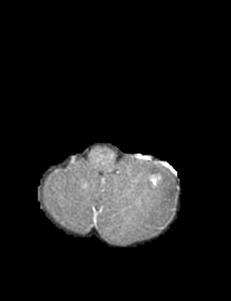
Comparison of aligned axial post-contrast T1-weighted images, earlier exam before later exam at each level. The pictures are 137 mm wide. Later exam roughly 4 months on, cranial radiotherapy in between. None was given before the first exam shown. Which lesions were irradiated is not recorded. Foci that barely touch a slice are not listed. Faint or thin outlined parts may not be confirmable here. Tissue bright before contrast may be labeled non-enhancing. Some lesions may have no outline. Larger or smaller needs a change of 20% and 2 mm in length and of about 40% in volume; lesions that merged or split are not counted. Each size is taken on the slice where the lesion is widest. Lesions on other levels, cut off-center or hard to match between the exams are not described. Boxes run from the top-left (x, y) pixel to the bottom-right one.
Level 1, earlier: lesion in the left cerebellar hemisphere, 10 mm, box (150, 174) to (162, 187).
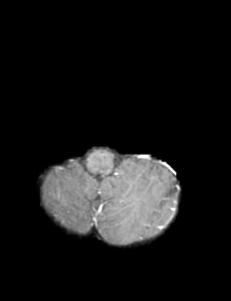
Level 1, later: the lesion in the left cerebellar hemisphere is no longer outlined (previously 10 mm).
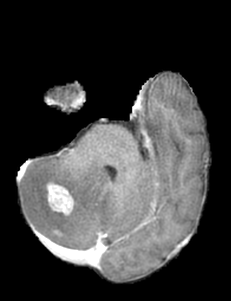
Level 2, earlier: lesion in the right cerebellar hemisphere, 24 mm, box (47, 183) to (74, 215); lesion in the right cerebellar hemisphere, 7 mm, faint, box (53, 230) to (64, 238).
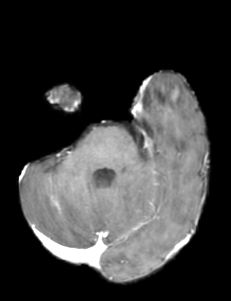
Level 2, later: the lesion in the right cerebellar hemisphere decreased from 24 to 12 mm (volume 2.5 to 0.14 mL), box (50, 196) to (60, 214); the lesion in the right cerebellar hemisphere is not outlined any more (7 mm before).
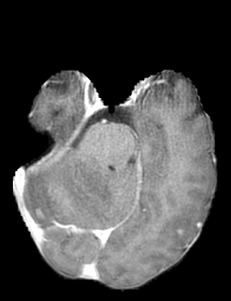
Level 3, earlier: lesion in the left temporo-occipital region, 6 mm, box (177, 228) to (183, 235).
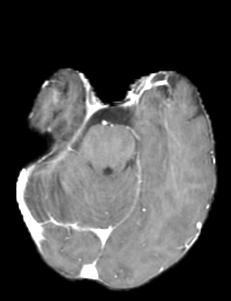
Level 3, later: the lesion in the left temporo-occipital region has no outline now; it measured 6 mm.
Among the lesions described: one smaller and three no longer outlined.